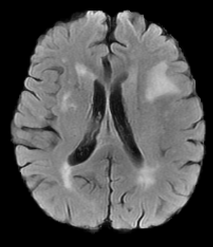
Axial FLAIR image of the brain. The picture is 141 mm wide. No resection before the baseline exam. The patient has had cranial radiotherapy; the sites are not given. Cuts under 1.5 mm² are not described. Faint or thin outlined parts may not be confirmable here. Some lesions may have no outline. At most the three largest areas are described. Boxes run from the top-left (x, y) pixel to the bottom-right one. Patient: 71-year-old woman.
- Edema of 30 × 24 mm is seen at this level, with no outlined lesion in it. Extent of the bright signal: box (145, 61) to (181, 103).